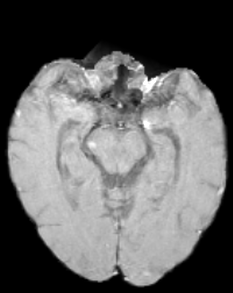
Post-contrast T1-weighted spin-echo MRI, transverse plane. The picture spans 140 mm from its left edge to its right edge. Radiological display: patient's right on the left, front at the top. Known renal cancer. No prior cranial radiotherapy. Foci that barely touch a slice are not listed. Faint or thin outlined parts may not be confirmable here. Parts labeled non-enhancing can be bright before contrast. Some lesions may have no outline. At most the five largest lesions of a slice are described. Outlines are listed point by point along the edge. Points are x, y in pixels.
- On the right there is an enhancing metastasis, 6 × 5 mm. Position: outline (93, 140) (97, 144) (96, 148) (90, 148) (87, 144).